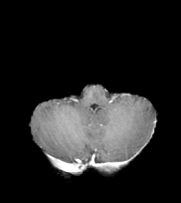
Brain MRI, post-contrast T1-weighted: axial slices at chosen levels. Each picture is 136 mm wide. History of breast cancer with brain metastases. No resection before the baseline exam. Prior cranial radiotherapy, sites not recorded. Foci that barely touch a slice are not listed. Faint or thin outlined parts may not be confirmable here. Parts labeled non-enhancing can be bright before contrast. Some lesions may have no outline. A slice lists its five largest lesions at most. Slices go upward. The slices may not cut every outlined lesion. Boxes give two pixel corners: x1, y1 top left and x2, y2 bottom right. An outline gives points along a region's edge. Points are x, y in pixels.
Slice 1: Sheet-like enhancing lesion over the left cerebral hemisphere, 22 mm from end to end in two parts.
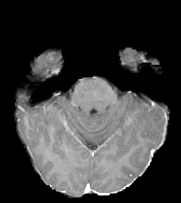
Slice 2: Thin, surface-based enhancing metastasis over the right cerebral hemisphere, 34 mm from end to end in four parts, largest parts at (35, 169) and box x1=50 y1=185 x2=52 y2=187 and outline 59,191 65,191 68,193 71,193 72,195 68,195 65,193 61,193; sheet-like enhancing lesion over the left cerebral hemisphere, 80 mm from end to end in two parts.
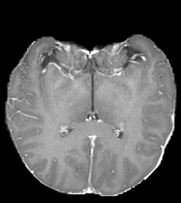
Slice 3: Thin, surface-based enhancing metastasis over the right cerebral hemisphere, 70 mm from end to end in two parts, parts at (18, 151) and box x1=69 y1=193 x2=79 y2=194; plaque-like enhancing deposit over the paramedian frontal region, 16 mm long and up to 3 mm thick; plaque-like enhancing deposit over the left cerebral hemisphere, 86 mm long and up to 4 mm thick.
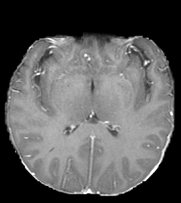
Slice 4: Sheet-like enhancing lesion over the right cerebral hemisphere, 70 mm from end to end in three parts, parts at (36, 177) and box x1=64 y1=191 x2=67 y2=193 and box x1=69 y1=193 x2=80 y2=194; plaque-like enhancing deposit over the left cerebral hemisphere, 105 mm from end to end in seven parts.
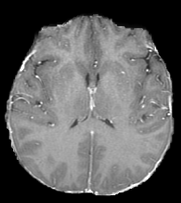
Slice 5: Plaque-like enhancing deposit over the right cerebral hemisphere, 88 mm from end to end in four parts, largest parts at outline 6,112 9,113 10,128 11,129 11,134 13,137 13,141 16,145 16,148 18,151 18,153 22,159 22,162 26,165 37,177 43,180 46,185 31,176 31,175 28,172 26,172 26,171 20,165 15,154 13,152 13,150 11,148 11,141 9,139 9,130 7,129 7,123 5,121 5,114 and box x1=7 y1=95 x2=12 y2=103 and (53, 188); thin, surface-based enhancing metastasis over the left cerebral hemisphere, 101 mm from end to end in four parts.
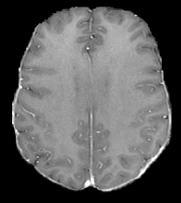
Slice 6: Sheet-like enhancing lesion over the right cerebral hemisphere, 127 mm from end to end in two parts; thin, surface-based enhancing metastasis over the left cerebral hemisphere, 102 mm from end to end in two parts.
Number of metastases: three; total tumor volume 32 mL. The largest by volume lies over the left cerebral hemisphere and measures 105 × 27 mm.